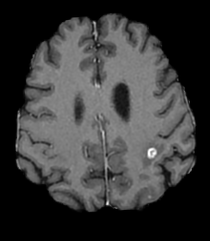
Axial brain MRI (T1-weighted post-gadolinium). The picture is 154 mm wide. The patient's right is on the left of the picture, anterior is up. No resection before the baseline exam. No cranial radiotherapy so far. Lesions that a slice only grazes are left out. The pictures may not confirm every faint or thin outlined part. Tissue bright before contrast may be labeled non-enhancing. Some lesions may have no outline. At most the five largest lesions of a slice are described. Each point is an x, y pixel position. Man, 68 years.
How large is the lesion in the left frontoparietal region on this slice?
About 10 × 8 mm.
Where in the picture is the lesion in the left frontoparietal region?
(151, 152).